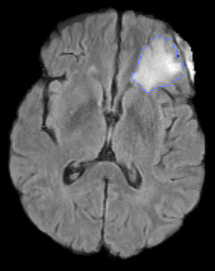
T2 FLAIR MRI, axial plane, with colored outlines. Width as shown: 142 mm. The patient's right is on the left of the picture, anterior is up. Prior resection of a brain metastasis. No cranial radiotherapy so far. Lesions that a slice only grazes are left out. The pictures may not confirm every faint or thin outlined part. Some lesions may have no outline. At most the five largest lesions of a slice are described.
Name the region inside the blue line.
Edema, covering 7.8 cm² of this slice.